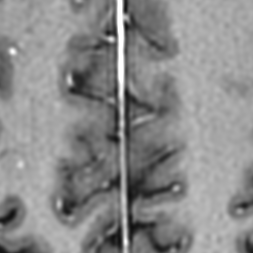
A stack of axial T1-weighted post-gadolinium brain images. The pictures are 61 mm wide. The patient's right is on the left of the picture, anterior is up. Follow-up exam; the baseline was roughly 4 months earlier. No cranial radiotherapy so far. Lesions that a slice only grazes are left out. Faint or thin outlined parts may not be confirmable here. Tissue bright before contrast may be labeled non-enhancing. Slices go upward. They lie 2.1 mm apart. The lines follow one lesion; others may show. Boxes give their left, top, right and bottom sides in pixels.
Slice 1: the lesion has no outline here.
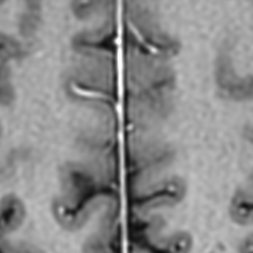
Slice 2: 4 mm, with a part labeled non-enhancing, box left=127, top=77, right=142, bottom=92.
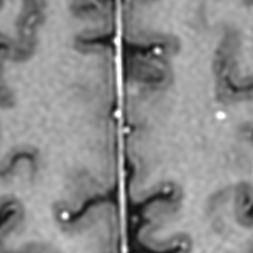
Slice 3: 5 mm, with a part labeled non-enhancing, box left=124, top=74, right=142, bottom=92.
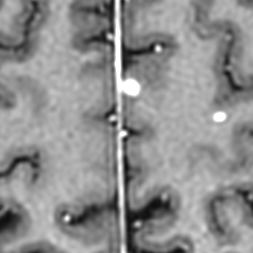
Slice 4: 6 × 5 mm, with a part labeled non-enhancing, box left=122, top=75, right=142, bottom=95.
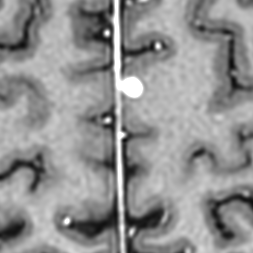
Slice 5: 6 × 5 mm, box left=121, top=77, right=144, bottom=98.
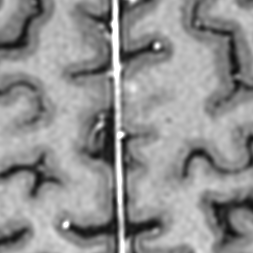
Slice 6: 4 mm, box left=127, top=80, right=141, bottom=94.
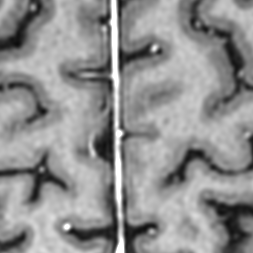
Slice 7: the lesion has no outline here.
Findings: There is a metastasis in the paramedian frontal region. It measures 6 × 5 mm in the axial plane and 12 mm in total height, with a volume of 0.15 mL. The part labeled non-enhancing makes up 64% of its volume.